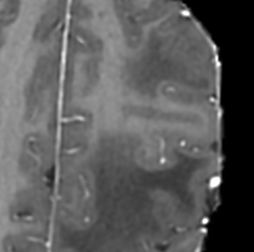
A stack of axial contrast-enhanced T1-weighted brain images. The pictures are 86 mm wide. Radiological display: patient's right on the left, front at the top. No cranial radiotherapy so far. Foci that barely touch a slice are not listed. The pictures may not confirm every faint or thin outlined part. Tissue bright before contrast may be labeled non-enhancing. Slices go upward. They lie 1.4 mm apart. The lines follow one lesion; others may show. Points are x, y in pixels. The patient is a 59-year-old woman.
Slice 1: the lesion has no outline here.
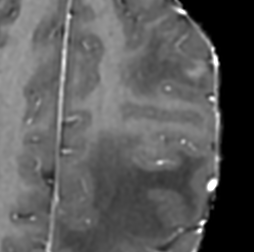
Slice 2: 8 × 7 mm, faint, (199, 69).
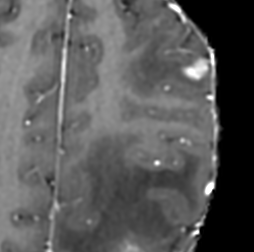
Slice 3: 10 × 9 mm, (198, 68).
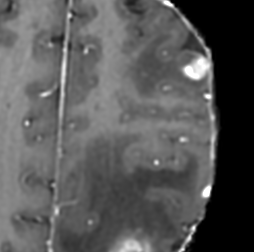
Slice 4: 10 × 9 mm, (197, 69).
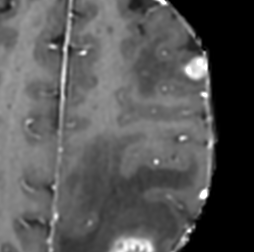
Slice 5: 9 × 9 mm, (196, 69).
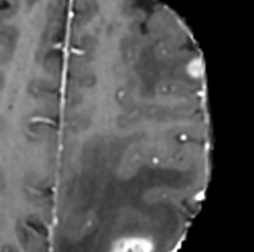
Slice 6: 8 × 7 mm, (196, 68).
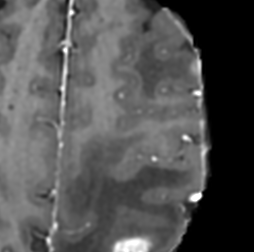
Slice 7: 6 × 5 mm, (196, 66).
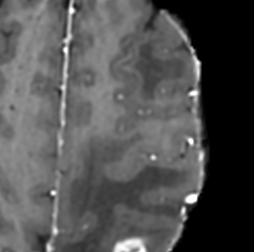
Slice 8: the lesion has no outline here.
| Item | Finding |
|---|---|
| Lesion | enhancing lesion in the left frontal lobe |
| Size | 10 × 9 mm axial, 8 mm high, 0.34 mL |